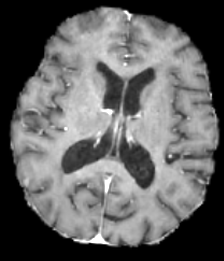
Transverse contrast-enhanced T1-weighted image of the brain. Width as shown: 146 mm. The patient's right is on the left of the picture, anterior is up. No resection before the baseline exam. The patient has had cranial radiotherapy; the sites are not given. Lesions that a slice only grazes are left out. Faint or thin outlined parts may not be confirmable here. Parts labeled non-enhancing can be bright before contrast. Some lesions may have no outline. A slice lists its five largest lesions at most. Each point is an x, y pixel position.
In the right temporoparietal region there is an enhancing nodule, 7 × 6 mm. It enhances as a rim around a non-enhancing center. In the picture: (27, 181).